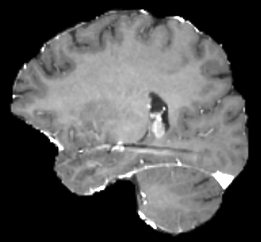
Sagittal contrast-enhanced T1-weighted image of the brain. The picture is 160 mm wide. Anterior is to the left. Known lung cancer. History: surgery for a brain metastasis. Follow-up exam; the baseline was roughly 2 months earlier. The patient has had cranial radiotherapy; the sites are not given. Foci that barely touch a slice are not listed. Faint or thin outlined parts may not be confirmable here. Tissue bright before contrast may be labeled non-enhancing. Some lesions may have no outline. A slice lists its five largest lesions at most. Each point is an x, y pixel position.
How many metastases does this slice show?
One: 14 × 10 mm in the right cerebral hemisphere.
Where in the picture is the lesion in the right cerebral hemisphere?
(158, 127).